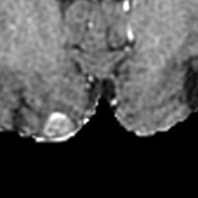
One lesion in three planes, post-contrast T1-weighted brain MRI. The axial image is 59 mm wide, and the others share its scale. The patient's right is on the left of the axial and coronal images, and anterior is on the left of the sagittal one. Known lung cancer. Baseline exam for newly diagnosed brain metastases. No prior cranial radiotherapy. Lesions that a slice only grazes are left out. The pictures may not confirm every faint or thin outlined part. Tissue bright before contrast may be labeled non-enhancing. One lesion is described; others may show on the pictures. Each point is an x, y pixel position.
Axial: 10 × 9 mm, (57, 127).
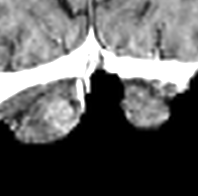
Coronal: 10 × 9 mm, (59, 114).
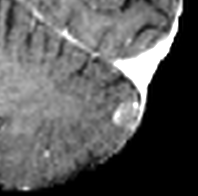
Sagittal: 10 × 10 mm, (128, 113).
{"lesion": "metastasis in the right cerebellar hemisphere", "size": "10 × 9 mm axial, 10 mm high, 0.37 mL"}